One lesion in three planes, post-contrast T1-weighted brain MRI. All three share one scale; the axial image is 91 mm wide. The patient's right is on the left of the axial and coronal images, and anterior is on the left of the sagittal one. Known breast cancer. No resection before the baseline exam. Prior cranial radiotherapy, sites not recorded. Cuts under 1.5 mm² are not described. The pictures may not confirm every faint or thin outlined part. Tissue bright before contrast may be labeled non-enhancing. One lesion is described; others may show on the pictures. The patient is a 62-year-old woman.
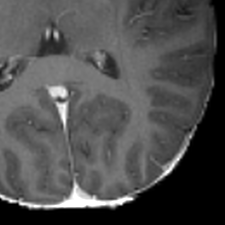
Axial: 45 mm long and up to 3 mm thick.
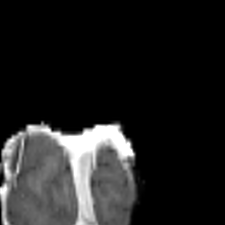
Coronal: 30 × 12 mm.
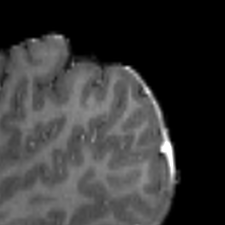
Sagittal: 53 × 11 mm.
Findings: The images show a thin, surface-based enhancing metastasis over the left parieto-occipital region. It extends over 45 mm in the axial plane and 49 mm in height; volume 3.6 mL.